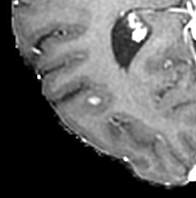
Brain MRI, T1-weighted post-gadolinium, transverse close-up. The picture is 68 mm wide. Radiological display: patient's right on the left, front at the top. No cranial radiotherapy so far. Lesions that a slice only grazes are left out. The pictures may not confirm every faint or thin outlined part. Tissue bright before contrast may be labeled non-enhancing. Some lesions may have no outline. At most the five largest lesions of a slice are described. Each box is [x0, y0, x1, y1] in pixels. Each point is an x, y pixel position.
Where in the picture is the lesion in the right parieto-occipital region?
Box [86, 94, 102, 104].
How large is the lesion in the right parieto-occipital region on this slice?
About 6 × 4 mm.
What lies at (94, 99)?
An enhancing lesion, 6 × 4 mm, lies in the right parieto-occipital region.